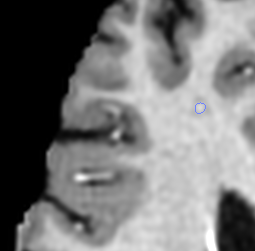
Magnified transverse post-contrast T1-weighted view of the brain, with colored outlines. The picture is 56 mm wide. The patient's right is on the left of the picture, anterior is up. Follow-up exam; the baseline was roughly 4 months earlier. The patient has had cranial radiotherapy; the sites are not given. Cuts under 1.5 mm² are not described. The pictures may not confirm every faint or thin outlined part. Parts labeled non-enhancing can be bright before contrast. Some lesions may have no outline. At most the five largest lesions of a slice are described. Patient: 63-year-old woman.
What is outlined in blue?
A poorly enhancing lesion in the right frontal lobe measures 2 mm.